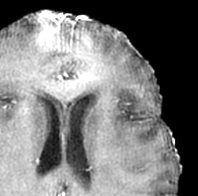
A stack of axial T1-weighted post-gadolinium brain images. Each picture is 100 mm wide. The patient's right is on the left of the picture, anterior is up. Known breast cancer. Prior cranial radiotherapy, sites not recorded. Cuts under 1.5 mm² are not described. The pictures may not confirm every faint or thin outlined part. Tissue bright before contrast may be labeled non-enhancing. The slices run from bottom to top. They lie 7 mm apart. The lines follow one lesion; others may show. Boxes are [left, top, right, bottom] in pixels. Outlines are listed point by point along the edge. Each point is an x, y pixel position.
Slice 1: the lesion has no outline here.
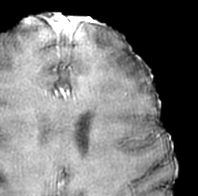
Slice 2: 10 mm from end to end in two parts, faint, parts at box [138, 57, 145, 65] and box [146, 66, 151, 71].
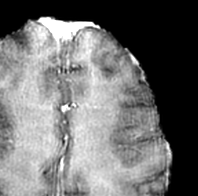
Slice 3: 18 mm long and up to 3 mm thick, outline 129,52 138,61 138,65 145,72 145,80 147,83 140,79 141,71 132,64 131,60 128,57.
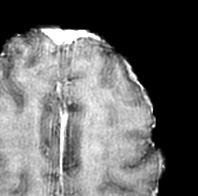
Slice 4: 30 mm long and up to 4 mm thick, outline 124,61 127,61 131,66 131,70 136,75 137,79 139,81 140,84 143,86 143,88 146,92 147,95 149,97 149,99 152,104 153,113 149,109 148,105 145,102 144,98 142,95 142,93 139,87 135,85 135,83 133,81 131,81 131,80 128,77 128,70 124,65.
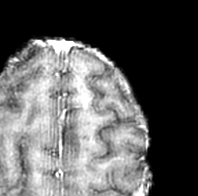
Slice 5: 54 mm long and up to 4 mm thick, outline 86,48 93,48 100,52 121,72 130,88 132,96 131,98 134,98 134,101 139,106 143,118 148,124 148,134 138,126 135,112 131,104 124,96 121,87 114,79 111,72 111,66 105,65 103,61 98,59 95,55 90,54 85,50.
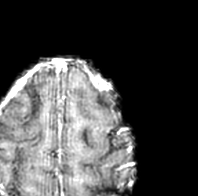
Slice 6: 22 × 8 mm, outline 84,66 87,66 93,74 100,74 102,79 109,82 117,92 117,96 113,96 112,90 110,92 97,92 88,80 89,77 87,76.
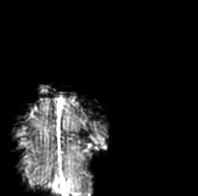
Slice 7: the lesion has no outline here.
There is a thin, surface-based enhancing metastasis over the left frontal region. It extends over 54 mm in the axial plane and 36 mm in height; volume 1.9 mL.